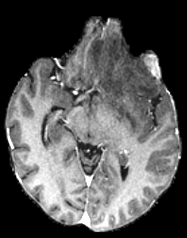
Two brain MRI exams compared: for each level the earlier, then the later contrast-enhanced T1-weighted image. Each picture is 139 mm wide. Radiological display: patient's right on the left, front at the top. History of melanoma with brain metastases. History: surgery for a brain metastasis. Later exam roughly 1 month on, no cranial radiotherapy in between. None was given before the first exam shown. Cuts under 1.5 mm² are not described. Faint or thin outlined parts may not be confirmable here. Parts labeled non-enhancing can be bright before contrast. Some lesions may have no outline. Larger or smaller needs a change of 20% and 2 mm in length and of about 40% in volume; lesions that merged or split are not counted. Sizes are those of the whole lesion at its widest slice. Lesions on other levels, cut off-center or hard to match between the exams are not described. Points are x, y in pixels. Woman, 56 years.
Level 1, earlier: no lesion outlined.
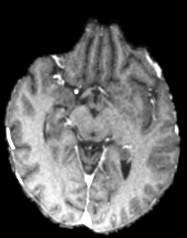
Level 1, later: the lesion in the left frontal lobe was not there before and measures 3 mm, (150, 59).
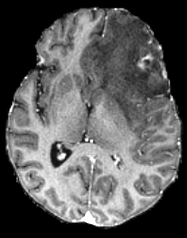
Level 2, earlier: enhancement along the surgical cavity in the left frontal lobe, 16 mm, (149, 57).
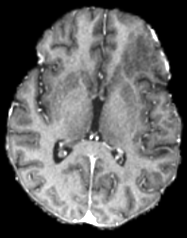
Level 2, later: the enhancing tissue at the cavity margin in the left frontal lobe measures 23 mm, previously 16 mm (volume 0.57 to 0.71 mL), parts at (149, 52) and (162, 59).
Findings: Outlined metastases on the whole exam apart from tissue at the site of surgery: none earlier, one now. Their total volume went from 0 to 0.004 mL. Among the lesions described: one new.